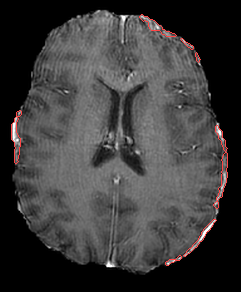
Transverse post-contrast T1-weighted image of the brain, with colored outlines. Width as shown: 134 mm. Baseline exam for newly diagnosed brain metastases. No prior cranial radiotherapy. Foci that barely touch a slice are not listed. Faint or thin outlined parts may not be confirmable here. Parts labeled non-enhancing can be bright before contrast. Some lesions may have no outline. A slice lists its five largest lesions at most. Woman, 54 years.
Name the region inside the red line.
There is a sheet-like enhancing lesion over the right cerebral hemisphere, measuring 29 mm from end to end in two parts. A sheet-like enhancing lesion, 42 mm from end to end in three parts, lies over the left frontal region. A plaque-like enhancing deposit, 83 mm from end to end in six parts, lies over the left cerebral hemisphere.